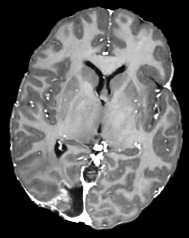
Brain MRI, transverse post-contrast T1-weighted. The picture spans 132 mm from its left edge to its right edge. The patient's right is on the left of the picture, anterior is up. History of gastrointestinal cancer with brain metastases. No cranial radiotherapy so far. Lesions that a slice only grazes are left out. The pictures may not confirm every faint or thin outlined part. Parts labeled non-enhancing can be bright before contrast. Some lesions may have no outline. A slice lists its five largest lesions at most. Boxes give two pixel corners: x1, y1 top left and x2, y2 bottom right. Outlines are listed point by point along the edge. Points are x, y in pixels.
Postoperative cavity near the tentorium on the right, 28 × 28 mm. Position: box x1=48 y1=182 x2=84 y2=219. Enhancement along the surgical cavity, 16 × 12 mm in two parts, lies in the right cerebral hemisphere. Position: parts at outline 59,184 61,184 60,186 62,189 64,188 67,190 69,199 67,199 66,197 61,197 60,198 56,198 54,199 54,197 56,197 60,193 59,192 and outline 62,180 67,180 67,183 71,187 67,187 66,185 63,182 62,182.